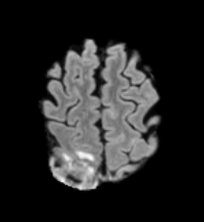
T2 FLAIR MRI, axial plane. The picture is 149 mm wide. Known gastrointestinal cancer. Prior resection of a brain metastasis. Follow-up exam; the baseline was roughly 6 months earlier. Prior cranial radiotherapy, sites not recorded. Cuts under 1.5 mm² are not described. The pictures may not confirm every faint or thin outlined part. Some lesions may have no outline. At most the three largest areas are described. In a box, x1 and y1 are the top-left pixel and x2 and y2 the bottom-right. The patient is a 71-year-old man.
The surgical cavity in the right frontoparietal region is bordered by 29 × 22 mm of bright signal, edema or treatment change. Extent of the bright signal: box x1=60 y1=149 x2=97 y2=178.